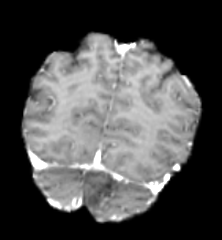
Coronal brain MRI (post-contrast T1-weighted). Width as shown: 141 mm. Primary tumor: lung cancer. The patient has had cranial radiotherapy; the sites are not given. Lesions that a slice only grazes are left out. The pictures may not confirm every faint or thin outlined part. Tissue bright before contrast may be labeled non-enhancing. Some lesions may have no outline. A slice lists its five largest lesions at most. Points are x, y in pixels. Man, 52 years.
Findings: A resection cavity of 21 × 5 mm lies in the left cerebellar hemisphere. Position: parts at (107, 195) and (109, 185). Enhancing tissue at the cavity margin, 12 × 3 mm in two parts, lies in the left cerebellar hemisphere. It barely stands out from the surrounding brain here. Position: parts at (105, 200) and (112, 194).
Impression: Enhancing tissue at the cavity margin in the left cerebellar hemisphere.